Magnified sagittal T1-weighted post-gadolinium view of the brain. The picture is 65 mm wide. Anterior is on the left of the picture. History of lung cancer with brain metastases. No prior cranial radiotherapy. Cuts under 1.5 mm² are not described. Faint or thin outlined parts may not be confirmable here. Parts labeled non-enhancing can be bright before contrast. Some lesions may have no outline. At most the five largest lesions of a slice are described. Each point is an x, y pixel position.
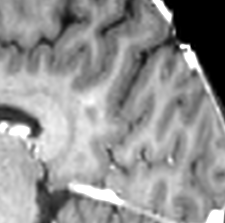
Findings: An enhancing lesion, 4 mm, lies in the right cerebral hemisphere. In the picture: (85, 104).
Impression: Enhancing metastasis in the right cerebral hemisphere.